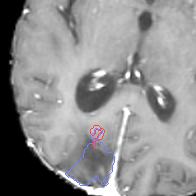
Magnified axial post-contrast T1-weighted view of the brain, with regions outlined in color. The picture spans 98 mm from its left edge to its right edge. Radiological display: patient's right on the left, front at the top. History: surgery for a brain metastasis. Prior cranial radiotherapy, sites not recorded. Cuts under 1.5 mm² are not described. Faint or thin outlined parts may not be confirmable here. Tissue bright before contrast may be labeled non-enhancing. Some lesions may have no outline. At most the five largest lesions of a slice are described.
Red: tumor; blue: surgical cavity.
A resection cavity of 26 × 23 mm lies in the right parieto-occipital region. Enhancement along the surgical cavity in the right parieto-occipital region measures 11 mm long and up to 2 mm thick. It barely stands out from the surrounding brain here.